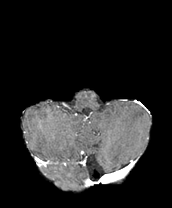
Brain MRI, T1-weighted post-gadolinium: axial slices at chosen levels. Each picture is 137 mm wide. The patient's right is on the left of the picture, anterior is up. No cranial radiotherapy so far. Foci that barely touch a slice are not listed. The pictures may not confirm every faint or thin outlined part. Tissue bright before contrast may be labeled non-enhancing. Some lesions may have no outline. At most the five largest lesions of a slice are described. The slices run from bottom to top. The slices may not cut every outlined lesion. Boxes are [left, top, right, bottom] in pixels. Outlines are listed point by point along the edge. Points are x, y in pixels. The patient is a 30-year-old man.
Slice 1: No lesion marked on this slice.
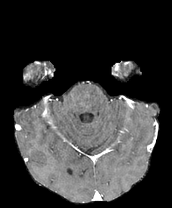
Slice 2: No metastasis recorded here.
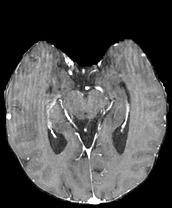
Slice 3: No metastasis is outlined at this level.
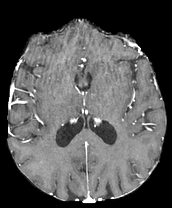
Slice 4: No metastasis is outlined at this level.
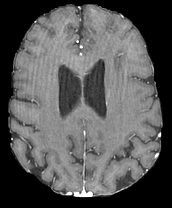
Slice 5: No lesion marked on this slice.
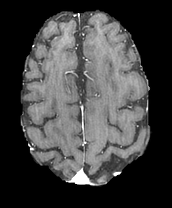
Slice 6: No metastasis is outlined at this level.
No enhancing metastasis is recorded on this study.